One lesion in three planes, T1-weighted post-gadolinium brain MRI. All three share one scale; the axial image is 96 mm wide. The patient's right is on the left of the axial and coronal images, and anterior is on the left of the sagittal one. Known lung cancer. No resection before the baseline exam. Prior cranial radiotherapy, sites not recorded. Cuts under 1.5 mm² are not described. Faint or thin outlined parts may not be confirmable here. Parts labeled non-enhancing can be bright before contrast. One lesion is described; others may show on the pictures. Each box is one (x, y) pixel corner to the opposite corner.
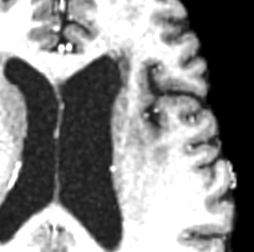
Axial: 5 × 3 mm, faint, box (123, 135) to (129, 148).
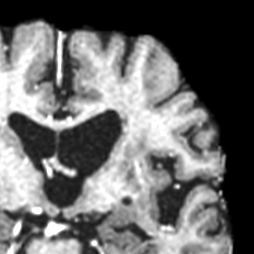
Coronal: 3 mm, faint, box (123, 145) to (129, 153).
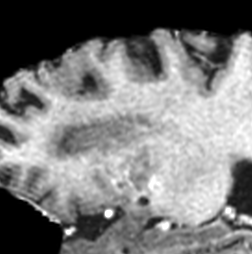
Sagittal: 7 × 3 mm in two parts, faint, parts at box (135, 146) to (140, 151) and box (142, 145) to (148, 151).
There is a metastatic lesion in the left subinsular region. Overall size: 7 × 3 mm axially, 4 mm craniocaudally; volume 0.02 mL. The part labeled non-enhancing makes up 100% of its volume.